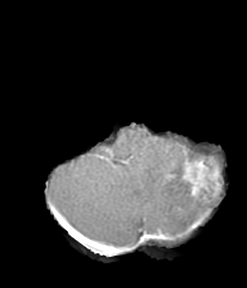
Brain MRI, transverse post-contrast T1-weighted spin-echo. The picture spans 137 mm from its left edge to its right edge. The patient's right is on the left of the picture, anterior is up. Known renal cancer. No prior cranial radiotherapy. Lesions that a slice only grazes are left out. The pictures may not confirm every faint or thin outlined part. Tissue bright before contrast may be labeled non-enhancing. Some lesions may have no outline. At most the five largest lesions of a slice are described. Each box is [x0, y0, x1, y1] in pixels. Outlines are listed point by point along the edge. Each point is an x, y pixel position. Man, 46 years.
Findings: Postoperative cavity in the left cerebellar hemisphere, 29 × 17 mm. Position: parts at box [172, 203, 185, 214] and box [179, 155, 213, 203]. Enhancement along the surgical cavity in the left cerebellar hemisphere measures 18 × 10 mm in three parts. It barely stands out from the surrounding brain here. In the picture: parts at box [185, 152, 191, 157] and outline 194,150 198,150 203,155 203,159 201,160 201,158 199,155 195,155 194,154 and box [205, 162, 212, 172].
Impression: Enhancement along the surgical cavity in the left cerebellar hemisphere.